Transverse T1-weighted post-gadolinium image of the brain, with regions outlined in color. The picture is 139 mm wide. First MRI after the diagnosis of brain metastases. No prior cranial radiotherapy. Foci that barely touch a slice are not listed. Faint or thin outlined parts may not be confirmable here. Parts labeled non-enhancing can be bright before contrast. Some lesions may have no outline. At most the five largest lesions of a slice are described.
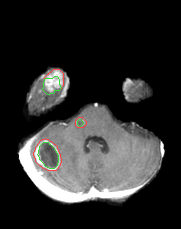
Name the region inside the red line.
Near the tentorium on the right there is a centrally non-enhancing metastasis, 26 × 20 mm. A rim of enhancement surrounds a non-enhancing core. A lesion in the right temporal lobe measures 21 × 15 mm. It has a part labeled non-enhancing. In the right posterior fossa there is a poorly enhancing lesion, 8 × 8 mm.
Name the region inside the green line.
The part labeled non-enhancing, 21 × 14 mm.